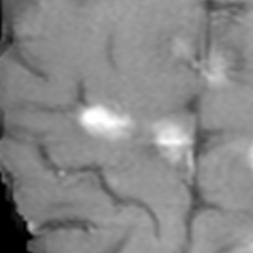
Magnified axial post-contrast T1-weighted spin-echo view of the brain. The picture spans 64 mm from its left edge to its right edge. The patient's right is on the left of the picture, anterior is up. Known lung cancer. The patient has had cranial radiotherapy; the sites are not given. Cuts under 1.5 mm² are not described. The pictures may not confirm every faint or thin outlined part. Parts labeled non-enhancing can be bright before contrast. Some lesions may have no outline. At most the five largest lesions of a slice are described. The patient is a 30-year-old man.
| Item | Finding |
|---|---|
| Lesion 1 | metastasis in the right frontal lobe, 16 × 9 mm |
| Lesion 2 | metastasis in the right frontal lobe, 10 × 8 mm |
| Lesion 3 | metastasis in the left frontal lobe, 4 mm in the part shown |